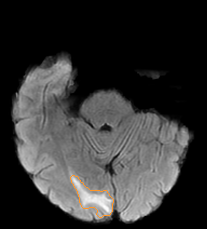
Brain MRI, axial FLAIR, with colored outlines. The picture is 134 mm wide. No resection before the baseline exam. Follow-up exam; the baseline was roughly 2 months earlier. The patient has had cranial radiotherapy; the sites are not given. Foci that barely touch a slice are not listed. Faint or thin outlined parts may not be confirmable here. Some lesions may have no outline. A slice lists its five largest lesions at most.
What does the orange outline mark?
FLAIR-bright signal (edema or treatment change), covering 3.2 cm² of this slice.